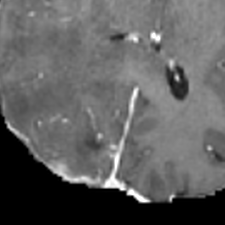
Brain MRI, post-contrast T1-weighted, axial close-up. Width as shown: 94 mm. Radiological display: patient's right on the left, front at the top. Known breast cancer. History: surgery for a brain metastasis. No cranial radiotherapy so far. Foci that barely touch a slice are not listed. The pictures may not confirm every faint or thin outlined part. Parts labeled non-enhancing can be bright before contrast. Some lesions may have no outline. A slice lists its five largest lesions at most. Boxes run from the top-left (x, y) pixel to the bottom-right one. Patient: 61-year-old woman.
A resection cavity of 23 × 17 mm lies in the right parieto-occipital region. Position: box (68, 133) to (117, 177).